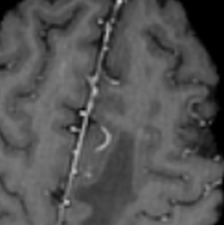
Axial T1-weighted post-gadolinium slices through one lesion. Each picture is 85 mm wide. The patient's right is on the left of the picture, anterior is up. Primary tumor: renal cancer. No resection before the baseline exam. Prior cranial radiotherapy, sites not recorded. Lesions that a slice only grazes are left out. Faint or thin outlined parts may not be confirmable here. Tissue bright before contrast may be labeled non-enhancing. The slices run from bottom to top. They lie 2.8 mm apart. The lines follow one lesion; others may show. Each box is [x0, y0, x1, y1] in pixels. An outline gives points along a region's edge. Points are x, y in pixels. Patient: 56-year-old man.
Slice 1: the lesion has no outline here.
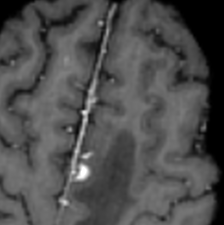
Slice 2: 7 × 6 mm, outline 81,163 90,166 90,176 84,182 78,182 76,177.
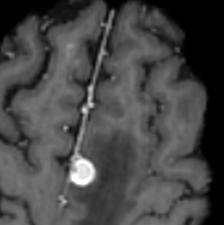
Slice 3: 12 × 11 mm, outline 78,158 93,160 96,167 96,180 87,188 78,188 75,184 72,184 69,176 71,167.
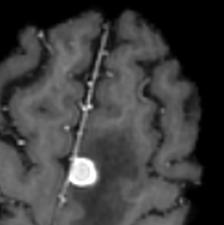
Slice 4: 13 × 12 mm, outline 76,158 95,160 101,178 94,188 77,188 70,182 71,161.
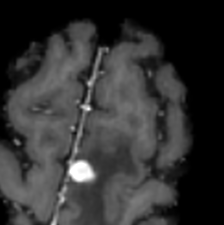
Slice 5: 11 × 10 mm, outline 78,160 88,160 94,167 97,173 95,182 78,184 71,177 71,165.
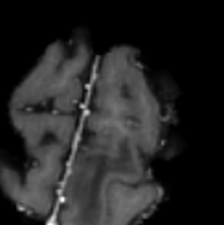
Slice 6: 6 × 2 mm in two parts, faint, parts at box [79, 166, 83, 171] and box [90, 171, 94, 176].
- There is an enhancing lesion in the left frontal lobe.
- It measures 13 × 12 mm in the axial plane and 13 mm in total height, with a volume of 0.86 mL.